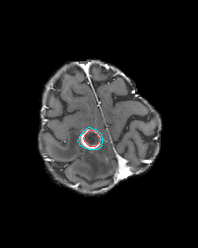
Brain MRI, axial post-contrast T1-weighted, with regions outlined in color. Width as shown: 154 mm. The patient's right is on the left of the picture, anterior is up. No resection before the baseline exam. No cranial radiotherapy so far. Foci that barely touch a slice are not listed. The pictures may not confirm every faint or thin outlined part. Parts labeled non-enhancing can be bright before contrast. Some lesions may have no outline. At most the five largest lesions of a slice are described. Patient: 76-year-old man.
Cyan: tumor; red: non-enhancing core.
An enhancing mass in the right frontoparietal region measures 19 × 16 mm. It is ring-enhancing.